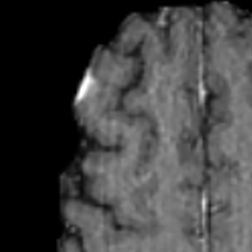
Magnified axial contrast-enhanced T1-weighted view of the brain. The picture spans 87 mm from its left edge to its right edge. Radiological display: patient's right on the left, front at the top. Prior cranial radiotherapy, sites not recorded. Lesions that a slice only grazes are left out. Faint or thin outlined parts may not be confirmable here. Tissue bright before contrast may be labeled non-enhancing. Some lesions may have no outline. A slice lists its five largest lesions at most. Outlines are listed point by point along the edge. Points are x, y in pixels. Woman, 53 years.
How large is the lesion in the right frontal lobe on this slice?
About 12 × 8 mm.
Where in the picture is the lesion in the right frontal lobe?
Outline 89,70 93,71 101,90 94,97 75,103 74,96 81,85 83,73.
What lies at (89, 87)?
There is an enhancing metastasis in the right frontal lobe, measuring 12 × 8 mm.